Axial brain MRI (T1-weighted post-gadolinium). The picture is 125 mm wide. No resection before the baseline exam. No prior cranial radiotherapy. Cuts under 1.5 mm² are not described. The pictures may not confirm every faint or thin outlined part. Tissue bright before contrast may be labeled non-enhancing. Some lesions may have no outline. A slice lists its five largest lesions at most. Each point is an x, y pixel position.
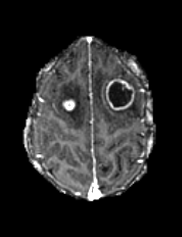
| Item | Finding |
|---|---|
| Lesion 1 | metastasis in the right frontal lobe, 11 × 10 mm; (69, 104) |
| Lesion 2 | ring-enhancing metastasis in the left frontal lobe, 24 × 22 mm, rim-enhancing; (120, 94) |
| Lesion 3 | lesion in the left frontoparietal region, 3 mm, faint; (124, 121) |